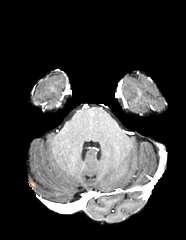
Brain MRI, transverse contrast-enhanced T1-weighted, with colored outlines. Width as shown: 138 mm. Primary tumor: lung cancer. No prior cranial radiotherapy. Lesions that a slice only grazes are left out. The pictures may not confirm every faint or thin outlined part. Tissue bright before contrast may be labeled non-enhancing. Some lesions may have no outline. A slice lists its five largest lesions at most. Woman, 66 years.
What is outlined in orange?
There is a metastasis in the right cerebellar hemisphere, measuring 6 × 3 mm.